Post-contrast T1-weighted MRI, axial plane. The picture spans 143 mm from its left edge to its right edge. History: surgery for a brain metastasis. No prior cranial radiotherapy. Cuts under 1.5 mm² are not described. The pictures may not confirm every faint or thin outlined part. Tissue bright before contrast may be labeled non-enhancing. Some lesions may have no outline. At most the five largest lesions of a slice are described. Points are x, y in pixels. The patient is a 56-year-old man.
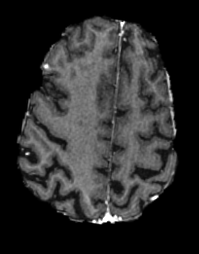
- An enhancing nodule, 6 × 5 mm, lies in the right frontal lobe. Its center does not enhance. Location in the picture: (46, 66).